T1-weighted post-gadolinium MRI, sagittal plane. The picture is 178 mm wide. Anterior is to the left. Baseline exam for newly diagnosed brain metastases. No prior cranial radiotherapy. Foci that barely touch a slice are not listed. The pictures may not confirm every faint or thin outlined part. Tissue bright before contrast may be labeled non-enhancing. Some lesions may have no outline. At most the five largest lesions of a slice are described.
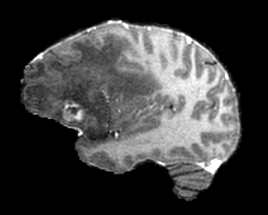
- There is a surgical cavity in the left frontal lobe, 15 × 11 mm on this slice.
- Enhancing tissue at the cavity margin in the left fronto-insular region measures 18 mm long and up to 5 mm thick.